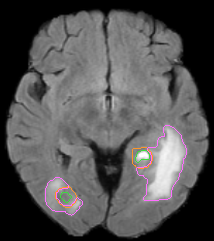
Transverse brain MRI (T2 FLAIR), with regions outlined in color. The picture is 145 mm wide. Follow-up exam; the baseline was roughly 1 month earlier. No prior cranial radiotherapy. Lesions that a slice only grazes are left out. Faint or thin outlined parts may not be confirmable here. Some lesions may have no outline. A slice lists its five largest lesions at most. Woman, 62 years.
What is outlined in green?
The non-enhancing core, 10 × 8 mm.
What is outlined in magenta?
FLAIR-bright signal (edema), covering 12.1 cm² of this slice.
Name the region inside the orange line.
In the right temporo-occipital region there is a metastasis, 15 × 14 mm. Near the tentorium on the left there is a metastasis, 16 × 14 mm.